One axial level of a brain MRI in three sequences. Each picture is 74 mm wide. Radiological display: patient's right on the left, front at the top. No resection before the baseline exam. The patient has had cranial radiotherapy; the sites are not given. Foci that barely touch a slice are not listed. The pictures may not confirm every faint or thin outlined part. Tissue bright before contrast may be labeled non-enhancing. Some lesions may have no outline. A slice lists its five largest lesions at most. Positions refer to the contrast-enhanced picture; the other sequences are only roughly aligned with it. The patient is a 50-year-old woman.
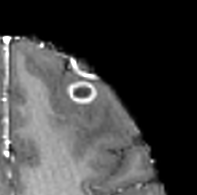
Contrast-enhanced T1-weighted image.
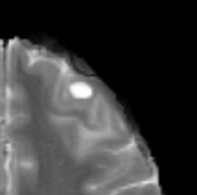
T2-weighted image.
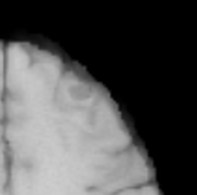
Pre-contrast T1-weighted image.
There is a metastasis in the left frontal lobe, measuring 12 × 9 mm. It enhances as a rim around a non-enhancing center. Bright T2/FLAIR signal (edema or treatment change) of 34 × 29 mm surrounds it.